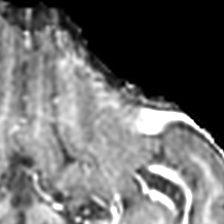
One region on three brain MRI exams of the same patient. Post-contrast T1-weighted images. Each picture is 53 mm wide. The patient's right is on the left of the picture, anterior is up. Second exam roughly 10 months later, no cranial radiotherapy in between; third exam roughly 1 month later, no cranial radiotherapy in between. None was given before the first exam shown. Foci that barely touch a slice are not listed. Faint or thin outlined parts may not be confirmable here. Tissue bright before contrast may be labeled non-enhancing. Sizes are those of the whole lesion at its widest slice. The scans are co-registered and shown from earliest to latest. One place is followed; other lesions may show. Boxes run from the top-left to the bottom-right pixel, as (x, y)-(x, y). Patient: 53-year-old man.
First exam: no lesion outlined at this place.
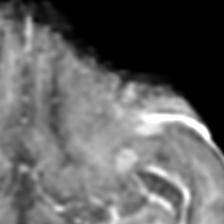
Second exam: 7 × 6 mm, 0.16 mL, box (114, 149)-(141, 173).
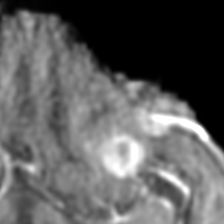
Third exam: 11 × 11 mm, 0.66 mL, box (102, 134)-(146, 179).
Target: a metastasis in the left frontotemporal region. On the second exam, it has newly appeared (7 mm). On the third exam, it has grown from 7 to 11 mm (volume 0.16 to 0.66 mL).